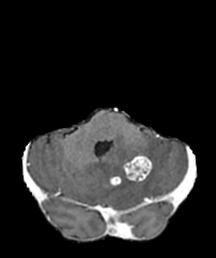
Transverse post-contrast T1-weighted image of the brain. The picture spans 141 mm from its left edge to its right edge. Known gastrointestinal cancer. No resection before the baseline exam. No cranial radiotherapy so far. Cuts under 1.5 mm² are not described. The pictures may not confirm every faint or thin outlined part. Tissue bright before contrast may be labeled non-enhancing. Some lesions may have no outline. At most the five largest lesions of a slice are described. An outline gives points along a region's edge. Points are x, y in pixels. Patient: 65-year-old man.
{"lesions on this slice": 2, "lesion 1": "metastasis in the left medial cerebellum, 9 × 8 mm; outline 118,175 122,178 122,184 120,186 111,186 109,184 110,177", "lesion 2": "enhancing mass in the left posterior fossa, 20 × 17 mm, partly non-enhancing; outline 137,155 145,155 155,167 146,180 128,181 122,165"}